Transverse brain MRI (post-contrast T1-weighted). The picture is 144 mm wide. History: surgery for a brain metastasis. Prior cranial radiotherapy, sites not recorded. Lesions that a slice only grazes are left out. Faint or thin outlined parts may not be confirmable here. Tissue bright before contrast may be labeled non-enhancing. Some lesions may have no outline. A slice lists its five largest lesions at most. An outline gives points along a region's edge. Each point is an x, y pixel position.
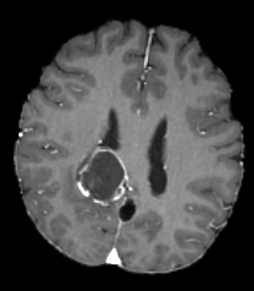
Findings: A resection cavity of 28 × 24 mm lies in the right cerebral hemisphere. Position: outline 104,152 114,154 123,169 123,179 117,187 120,193 116,191 111,201 92,198 90,192 83,187 84,170 90,168 96,153. Enhancement along the surgical cavity in the right cerebral hemisphere measures 34 mm long and up to 5 mm thick. Location in the picture: outline 96,148 112,149 127,167 125,194 109,206 95,205 78,189 80,167, except outline 105,152 114,154 123,169 123,179 117,187 120,193 116,192 111,201 92,197 90,191 83,187 84,171 90,168 97,153.
Impression: Enhancing tissue at the cavity margin in the right cerebral hemisphere.